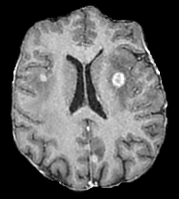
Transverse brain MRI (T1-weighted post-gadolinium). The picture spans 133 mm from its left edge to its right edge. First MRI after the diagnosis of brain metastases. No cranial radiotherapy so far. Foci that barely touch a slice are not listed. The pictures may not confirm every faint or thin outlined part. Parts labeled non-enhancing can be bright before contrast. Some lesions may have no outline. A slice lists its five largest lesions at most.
- This slice shows four metastases.
- In the right fronto-insular region there is a metastasis, 8 × 6 mm.
- There is an enhancing metastasis in the paramedian parietal region, measuring 4 mm.
- There is an enhancing metastasis in the paramedian parietal region, measuring 7 × 6 mm.
- An enhancing lesion, 12 × 10 mm, lies in the left subinsular region.